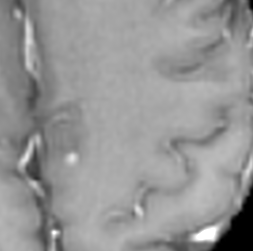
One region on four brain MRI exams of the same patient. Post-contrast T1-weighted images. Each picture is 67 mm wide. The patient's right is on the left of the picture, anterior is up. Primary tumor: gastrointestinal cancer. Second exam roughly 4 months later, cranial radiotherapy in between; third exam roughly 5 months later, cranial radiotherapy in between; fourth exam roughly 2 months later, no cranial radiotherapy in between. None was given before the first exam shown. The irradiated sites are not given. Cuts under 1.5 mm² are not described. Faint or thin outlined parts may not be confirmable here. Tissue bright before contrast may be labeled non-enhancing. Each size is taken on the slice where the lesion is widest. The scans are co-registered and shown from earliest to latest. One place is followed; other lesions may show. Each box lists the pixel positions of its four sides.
First exam: 5 mm, 0.04 mL, box left=63, top=151, right=79, bottom=164.
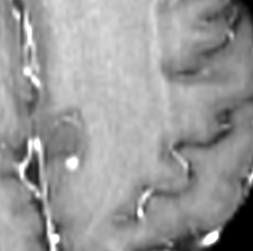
Second exam: 5 mm, 0.04 mL, box left=66, top=153, right=77, bottom=170.
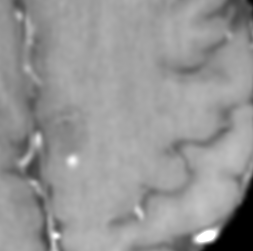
Third exam: 4 mm, 0.03 mL, box left=66, top=153, right=77, bottom=167.
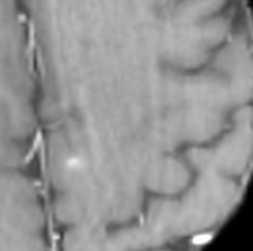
Fourth exam: 4 mm, 0.03 mL, box left=68, top=159, right=82, bottom=167.
Findings: The images follow a lesion in the left cerebral hemisphere. On the second exam, it measures 5 mm against 5 mm before (volume 0.04 to 0.04 mL). On the third exam, it measures 4 mm, previously 5 mm (volume 0.04 to 0.03 mL). On the fourth exam, it measures about the same, 4 mm.